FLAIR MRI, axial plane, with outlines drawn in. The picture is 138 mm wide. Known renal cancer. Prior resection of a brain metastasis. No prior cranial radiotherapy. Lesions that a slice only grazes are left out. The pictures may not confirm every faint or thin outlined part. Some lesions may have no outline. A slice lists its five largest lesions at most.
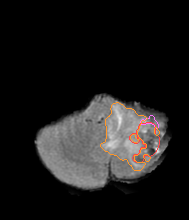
Magenta: tumor; red: surgical cavity; orange: edema.
Findings: A resection cavity of 30 × 22 mm lies in the left cerebellar hemisphere. T2/FLAIR-bright signal of 52 × 39 mm, edema or treatment change, borders it. Outlined tumor tissue, 13 mm long and up to 4 mm thick, lies in the left cerebellar hemisphere. It lies within the bright signal around the cavity.